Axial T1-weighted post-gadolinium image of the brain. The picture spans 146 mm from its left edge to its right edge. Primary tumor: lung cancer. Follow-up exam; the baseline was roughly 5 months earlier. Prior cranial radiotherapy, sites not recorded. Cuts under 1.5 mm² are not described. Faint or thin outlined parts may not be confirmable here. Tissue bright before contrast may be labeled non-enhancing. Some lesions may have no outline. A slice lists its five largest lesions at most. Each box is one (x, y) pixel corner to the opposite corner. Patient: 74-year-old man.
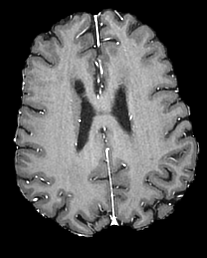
Findings: There is an enhancing metastasis in the right parietal lobe, measuring 4 mm. Position: box (57, 198) to (62, 201).
Impression: Enhancing nodule in the right parietal lobe.